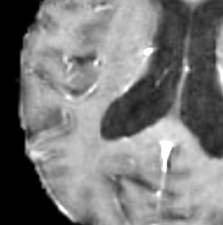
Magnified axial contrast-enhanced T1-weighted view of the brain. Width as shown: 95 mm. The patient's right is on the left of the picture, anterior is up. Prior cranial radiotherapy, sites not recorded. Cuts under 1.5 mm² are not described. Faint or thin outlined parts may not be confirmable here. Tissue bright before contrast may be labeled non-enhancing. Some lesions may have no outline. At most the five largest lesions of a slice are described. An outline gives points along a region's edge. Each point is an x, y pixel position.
Findings: An enhancing metastasis in the right temporoparietal region measures 8 × 5 mm. In the picture: outline 30,151 44,151 45,155 48,157 45,161 41,161 39,158 35,161 29,155.
Impression: Metastasis in the right temporoparietal region.